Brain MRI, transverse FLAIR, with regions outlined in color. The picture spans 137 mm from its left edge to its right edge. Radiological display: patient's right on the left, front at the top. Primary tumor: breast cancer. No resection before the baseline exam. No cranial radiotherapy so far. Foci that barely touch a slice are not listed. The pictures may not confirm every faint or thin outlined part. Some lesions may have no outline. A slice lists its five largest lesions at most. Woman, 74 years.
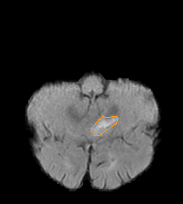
Orange: FLAIR-bright signal (edema).